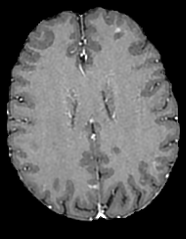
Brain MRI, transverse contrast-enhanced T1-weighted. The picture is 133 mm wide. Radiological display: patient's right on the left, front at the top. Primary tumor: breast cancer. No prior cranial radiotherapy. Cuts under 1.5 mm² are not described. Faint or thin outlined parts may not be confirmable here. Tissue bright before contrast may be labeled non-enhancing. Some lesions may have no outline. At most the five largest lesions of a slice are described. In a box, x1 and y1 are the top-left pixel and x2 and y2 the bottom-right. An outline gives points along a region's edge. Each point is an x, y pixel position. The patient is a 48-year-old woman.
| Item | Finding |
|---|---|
| Lesion 1 | lesion in the right parietal lobe, 2 mm, faint; box x1=43 y1=189 x2=45 y2=192 |
| Lesion 2 | poorly enhancing lesion in the right parieto-occipital region, 2 mm; box x1=80 y1=199 x2=82 y2=201 |
| Lesion 3 | metastasis in the right parietal lobe, 6 × 4 mm; outline 89,184 93,186 97,185 97,189 91,189 |
| Lesion 4 | enhancing lesion in the left frontal lobe, 6 × 4 mm; outline 116,27 120,27 121,31 120,32 114,32 |